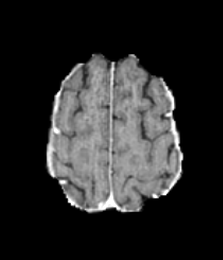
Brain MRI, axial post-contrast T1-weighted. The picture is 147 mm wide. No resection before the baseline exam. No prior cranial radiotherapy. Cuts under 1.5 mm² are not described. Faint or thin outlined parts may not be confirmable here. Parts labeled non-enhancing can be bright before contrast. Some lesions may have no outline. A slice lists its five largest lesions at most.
{"lesions on this slice": 2, "lesion 1": "sheet-like enhancing lesion on both sides of the midline, 95 mm from end to end in four parts", "lesion 2": "plaque-like enhancing deposit over the left frontoparietal region, 70 mm long and up to 6 mm thick"}